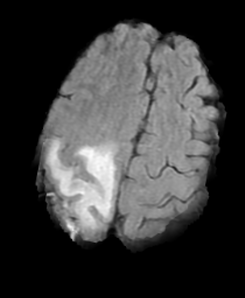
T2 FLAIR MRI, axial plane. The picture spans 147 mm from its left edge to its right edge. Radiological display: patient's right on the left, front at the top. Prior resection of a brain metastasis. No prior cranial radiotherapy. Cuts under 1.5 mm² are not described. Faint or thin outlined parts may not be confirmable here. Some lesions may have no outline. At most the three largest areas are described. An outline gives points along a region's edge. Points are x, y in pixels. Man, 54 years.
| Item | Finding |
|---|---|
| Edema 1 | 63 × 44 mm; outline (56, 137) (63, 142) (61, 160) (66, 165) (80, 166) (83, 175) (86, 174) (83, 163) (74, 155) (80, 146) (108, 140) (117, 147) (117, 185) (111, 219) (93, 235) (72, 233) (67, 226) (67, 220) (75, 222) (78, 219) (63, 204) (75, 200) (60, 194) (45, 163) (49, 141) |